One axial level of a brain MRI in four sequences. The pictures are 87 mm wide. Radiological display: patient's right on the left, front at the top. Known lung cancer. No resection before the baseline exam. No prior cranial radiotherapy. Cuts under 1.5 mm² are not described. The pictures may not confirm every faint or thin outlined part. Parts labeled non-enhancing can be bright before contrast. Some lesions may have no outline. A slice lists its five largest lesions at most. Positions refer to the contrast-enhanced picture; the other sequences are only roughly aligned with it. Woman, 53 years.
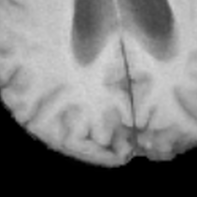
Unenhanced T1-weighted image.
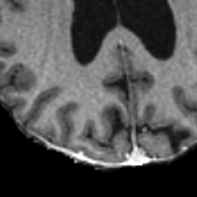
T1-weighted post-gadolinium image.
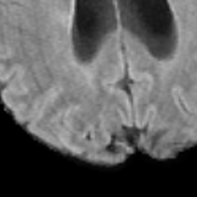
FLAIR image.
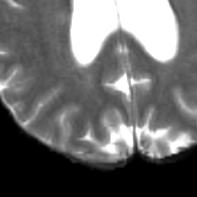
T2-weighted image.
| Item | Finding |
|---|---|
| Lesion 1 | sheet-like enhancing lesion over the right parieto-occipital region, 38 mm long and up to 5 mm thick |